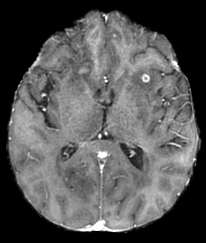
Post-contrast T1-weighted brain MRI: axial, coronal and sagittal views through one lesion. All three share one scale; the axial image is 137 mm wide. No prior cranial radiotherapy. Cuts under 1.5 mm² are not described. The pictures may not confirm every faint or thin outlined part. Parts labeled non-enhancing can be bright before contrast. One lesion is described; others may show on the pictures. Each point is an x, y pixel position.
Axial: 7 × 7 mm, (145, 78).
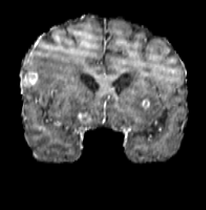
Coronal: 7 × 7 mm, (145, 104).
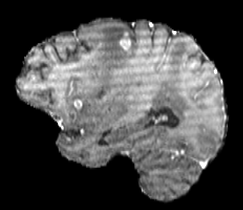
Sagittal: 8 × 7 mm, (78, 104).
Findings: The images show an enhancing metastasis in the left subinsular region. Overall size: 7 × 7 mm axially, 7 mm craniocaudally; volume 0.13 mL.